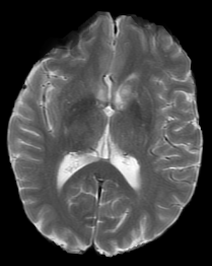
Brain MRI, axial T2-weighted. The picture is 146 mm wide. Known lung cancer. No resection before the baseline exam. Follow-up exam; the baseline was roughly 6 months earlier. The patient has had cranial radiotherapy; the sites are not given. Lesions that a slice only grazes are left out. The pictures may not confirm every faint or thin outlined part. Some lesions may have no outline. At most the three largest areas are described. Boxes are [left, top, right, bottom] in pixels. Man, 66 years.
An area of bright signal 15 × 10 mm across, edema or treatment change, touches no outlined lesion on this slice. Extent of the bright signal: box [121, 83, 134, 104].